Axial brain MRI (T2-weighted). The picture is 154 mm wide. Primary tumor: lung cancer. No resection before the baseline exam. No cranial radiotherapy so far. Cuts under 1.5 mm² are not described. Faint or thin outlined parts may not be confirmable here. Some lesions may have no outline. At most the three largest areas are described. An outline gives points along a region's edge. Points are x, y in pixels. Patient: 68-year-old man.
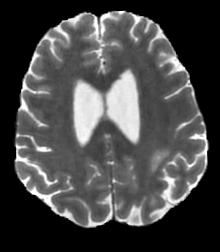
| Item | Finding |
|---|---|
| Edema 1 | 23 × 12 mm in the left frontoparietal region; outline 157,147 172,149 172,154 164,162 156,174 150,174 149,157 152,151 |
| Edema 2 | 10 × 10 mm; outline 154,194 157,194 159,197 163,199 164,204 162,205 162,207 151,207 151,200 152,196 |